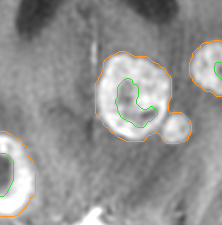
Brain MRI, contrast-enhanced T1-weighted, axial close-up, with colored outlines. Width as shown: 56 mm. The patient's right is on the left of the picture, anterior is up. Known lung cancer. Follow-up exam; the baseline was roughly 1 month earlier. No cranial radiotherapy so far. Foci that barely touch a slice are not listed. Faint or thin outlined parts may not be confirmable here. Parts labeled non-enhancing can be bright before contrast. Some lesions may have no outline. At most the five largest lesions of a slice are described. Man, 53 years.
Orange: tumor; green: non-enhancing core.
Findings: In the right parietal lobe there is a metastasis, 22 × 11 mm in the part shown. Its center does not enhance. In the left frontoparietal region there is an enhancing mass, 29 × 21 mm. It has a non-enhancing center. There is an enhancing metastasis in the left frontoparietal region, measuring 14 × 10 mm in the part shown. It is partly non-enhancing.